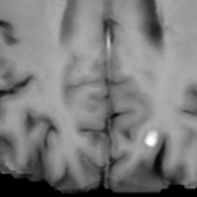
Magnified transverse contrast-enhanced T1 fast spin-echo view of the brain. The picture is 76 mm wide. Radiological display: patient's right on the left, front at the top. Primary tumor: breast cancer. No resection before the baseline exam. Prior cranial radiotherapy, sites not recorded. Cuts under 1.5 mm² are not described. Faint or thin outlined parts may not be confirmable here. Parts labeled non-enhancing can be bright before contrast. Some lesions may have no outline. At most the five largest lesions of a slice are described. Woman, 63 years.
There is an enhancing metastasis in the left parietal lobe, measuring 8 × 6 mm.